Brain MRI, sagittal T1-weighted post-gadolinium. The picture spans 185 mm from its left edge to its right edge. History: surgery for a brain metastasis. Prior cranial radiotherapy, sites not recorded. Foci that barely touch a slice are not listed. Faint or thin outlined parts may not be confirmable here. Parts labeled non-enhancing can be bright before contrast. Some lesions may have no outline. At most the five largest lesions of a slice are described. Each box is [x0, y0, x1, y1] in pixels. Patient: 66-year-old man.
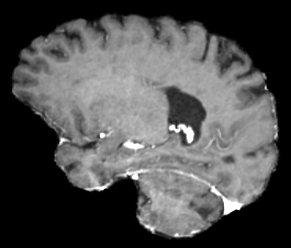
There is a surgical cavity in the right cerebellar hemisphere, 17 × 11 mm on this slice. Position: box [188, 201, 214, 220]. There is enhancing tissue at the cavity margin over the right cerebellar hemisphere, measuring 6 × 2 mm. Its enhancement is faint at this level. In the picture: box [194, 213, 201, 220]. Enhancing tissue at the cavity margin, 5 mm, lies in the right cerebellar hemisphere. It is faint on this slice. In the picture: box [207, 214, 212, 220].